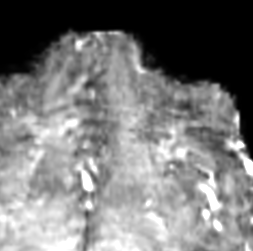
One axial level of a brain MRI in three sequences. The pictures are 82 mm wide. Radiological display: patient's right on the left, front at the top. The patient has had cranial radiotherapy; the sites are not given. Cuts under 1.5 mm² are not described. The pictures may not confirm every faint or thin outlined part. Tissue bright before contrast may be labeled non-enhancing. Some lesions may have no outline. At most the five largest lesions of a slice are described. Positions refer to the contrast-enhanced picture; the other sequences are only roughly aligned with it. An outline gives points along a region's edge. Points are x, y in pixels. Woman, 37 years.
Contrast-enhanced T1-weighted image.
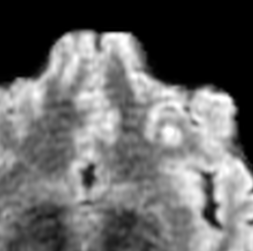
T2 FLAIR image.
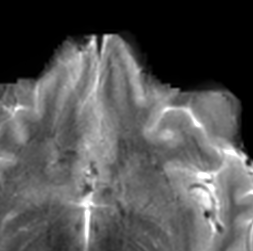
T2-weighted image.
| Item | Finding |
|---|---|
| Lesion 1 | enhancing nodule in the left frontal lobe, 7 × 6 mm, non-enhancing center, edema 9 × 6 mm beside it; outline 172,127 175,129 174,144 170,146 160,144 160,133 |